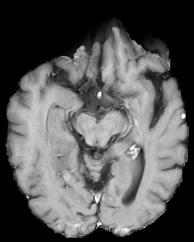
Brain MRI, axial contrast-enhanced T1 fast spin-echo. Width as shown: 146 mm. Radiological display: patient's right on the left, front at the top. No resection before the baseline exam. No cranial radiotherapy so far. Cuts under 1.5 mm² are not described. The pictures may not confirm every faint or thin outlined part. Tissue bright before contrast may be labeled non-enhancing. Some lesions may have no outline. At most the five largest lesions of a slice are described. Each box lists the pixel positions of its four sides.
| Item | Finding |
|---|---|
| Lesion 1 | enhancing metastasis in the right occipital lobe, 9 × 7 mm; box left=61, top=172, right=72, bottom=182 |